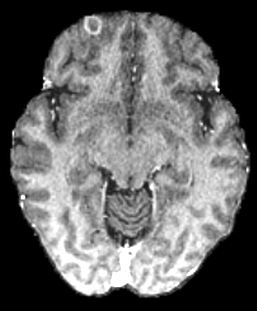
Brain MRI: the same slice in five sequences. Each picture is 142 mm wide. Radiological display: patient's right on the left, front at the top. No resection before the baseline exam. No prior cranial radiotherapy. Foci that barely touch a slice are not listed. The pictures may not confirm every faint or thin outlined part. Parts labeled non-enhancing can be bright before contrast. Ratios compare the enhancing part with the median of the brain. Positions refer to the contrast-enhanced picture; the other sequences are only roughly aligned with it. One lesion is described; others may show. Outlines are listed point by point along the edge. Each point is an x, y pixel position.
T1-weighted post-gadolinium image.
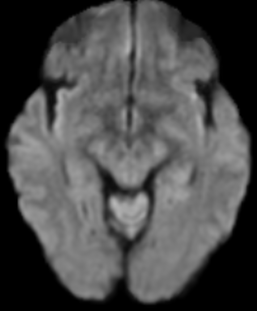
Diffusion-weighted image.
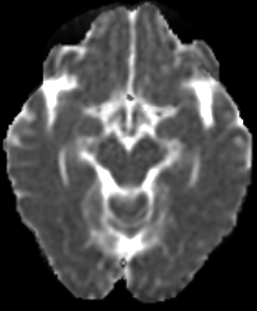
ADC map.
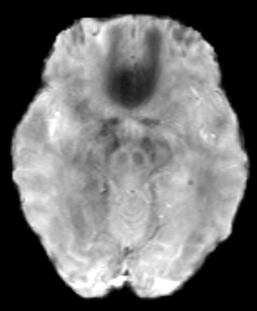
Susceptibility-weighted image.
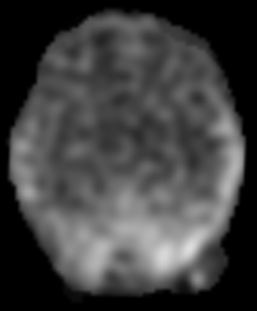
Arterial spin labeling perfusion image.
Findings: A metastasis, 12 × 11 mm, lies in the right frontal lobe. It enhances as a rim around a non-enhancing center. Location in the picture: outline 93,16 100,18 103,22 102,31 96,36 89,34 82,28 85,24 86,20. The ADC of the enhancing part is about 1.2 times that of brain. The ASL signal of the enhancing part is about 0.9 times that of brain.